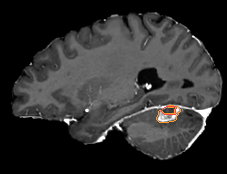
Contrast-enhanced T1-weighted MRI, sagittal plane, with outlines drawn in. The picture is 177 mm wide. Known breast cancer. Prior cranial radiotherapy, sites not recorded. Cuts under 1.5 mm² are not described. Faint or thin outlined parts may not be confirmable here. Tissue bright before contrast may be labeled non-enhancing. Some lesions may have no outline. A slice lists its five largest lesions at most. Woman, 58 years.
Orange: tumor; red: surgical cavity.
Findings: There is a surgical cavity near the tentorium on the left, 11 × 7 mm on this slice. Enhancement along the surgical cavity near the tentorium on the left measures 20 × 12 mm in two parts.